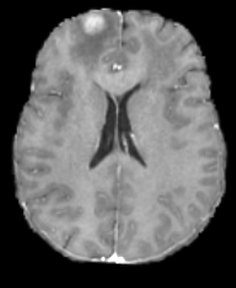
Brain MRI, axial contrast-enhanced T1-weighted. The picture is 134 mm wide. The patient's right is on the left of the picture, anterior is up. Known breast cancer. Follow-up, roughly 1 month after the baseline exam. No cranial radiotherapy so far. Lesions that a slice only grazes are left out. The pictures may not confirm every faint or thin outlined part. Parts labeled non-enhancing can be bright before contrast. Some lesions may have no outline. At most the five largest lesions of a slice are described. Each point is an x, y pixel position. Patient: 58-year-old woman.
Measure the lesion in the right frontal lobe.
About 15 × 14 mm.
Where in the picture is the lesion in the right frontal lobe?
(92, 23).